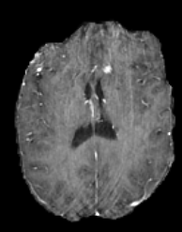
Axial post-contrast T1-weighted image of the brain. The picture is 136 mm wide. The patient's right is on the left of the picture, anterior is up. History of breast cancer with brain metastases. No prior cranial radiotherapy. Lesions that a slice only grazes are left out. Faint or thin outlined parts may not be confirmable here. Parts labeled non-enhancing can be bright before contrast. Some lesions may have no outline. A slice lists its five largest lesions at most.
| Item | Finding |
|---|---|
| Lesion 1 | enhancing lesion in the left cerebral hemisphere, 8 × 8 mm |